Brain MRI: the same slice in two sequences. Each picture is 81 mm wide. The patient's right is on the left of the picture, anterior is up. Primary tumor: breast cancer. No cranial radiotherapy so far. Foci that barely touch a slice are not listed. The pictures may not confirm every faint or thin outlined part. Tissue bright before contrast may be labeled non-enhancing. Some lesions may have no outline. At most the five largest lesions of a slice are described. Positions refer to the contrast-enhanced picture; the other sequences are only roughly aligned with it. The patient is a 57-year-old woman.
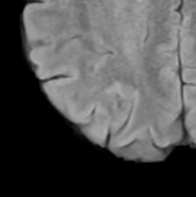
T2 FLAIR image.
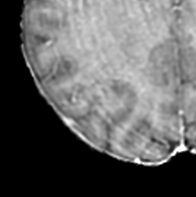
Post-contrast T1-weighted image.
Over the right parieto-occipital region there is a thin, surface-based enhancing metastasis, 56 mm from end to end in four parts.